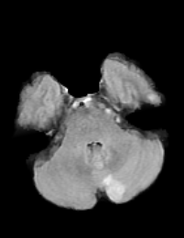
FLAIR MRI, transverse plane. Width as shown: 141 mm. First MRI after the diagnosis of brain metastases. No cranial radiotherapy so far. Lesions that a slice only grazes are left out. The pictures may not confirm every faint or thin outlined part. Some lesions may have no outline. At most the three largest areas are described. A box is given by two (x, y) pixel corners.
- Edema of 22 × 17 mm is seen at this level, with no outlined lesion in it. Extent of the bright signal: box (102, 174)-(126, 200).